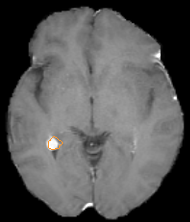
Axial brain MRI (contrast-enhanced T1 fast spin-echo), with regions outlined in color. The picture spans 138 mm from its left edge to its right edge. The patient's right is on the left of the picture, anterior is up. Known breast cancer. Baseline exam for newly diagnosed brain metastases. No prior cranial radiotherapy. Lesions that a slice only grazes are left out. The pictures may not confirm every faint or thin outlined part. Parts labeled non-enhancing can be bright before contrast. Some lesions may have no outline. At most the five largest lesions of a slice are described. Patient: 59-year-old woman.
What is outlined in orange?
An enhancing metastasis, 10 × 9 mm, lies in the right cerebral hemisphere.